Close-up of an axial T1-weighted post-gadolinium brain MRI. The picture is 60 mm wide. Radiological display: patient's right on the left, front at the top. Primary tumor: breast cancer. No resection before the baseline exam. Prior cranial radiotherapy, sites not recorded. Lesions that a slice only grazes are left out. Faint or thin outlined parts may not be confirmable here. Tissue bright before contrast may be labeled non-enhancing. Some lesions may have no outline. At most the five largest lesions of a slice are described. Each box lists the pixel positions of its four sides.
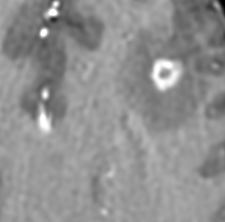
There is an enhancing nodule in the left frontal lobe, measuring 11 × 10 mm. In the picture: box left=148, top=56, right=187, bottom=93.